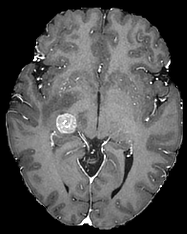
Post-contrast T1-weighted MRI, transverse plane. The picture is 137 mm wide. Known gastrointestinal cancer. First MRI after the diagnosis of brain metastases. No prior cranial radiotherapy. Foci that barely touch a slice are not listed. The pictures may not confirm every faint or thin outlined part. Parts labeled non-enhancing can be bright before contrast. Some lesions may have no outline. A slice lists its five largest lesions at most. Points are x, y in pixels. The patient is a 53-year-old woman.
{"lesion 1": "enhancing metastasis in the right cerebral hemisphere, 18 × 16 mm; (66, 123)"}